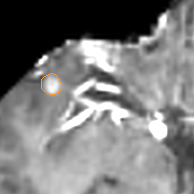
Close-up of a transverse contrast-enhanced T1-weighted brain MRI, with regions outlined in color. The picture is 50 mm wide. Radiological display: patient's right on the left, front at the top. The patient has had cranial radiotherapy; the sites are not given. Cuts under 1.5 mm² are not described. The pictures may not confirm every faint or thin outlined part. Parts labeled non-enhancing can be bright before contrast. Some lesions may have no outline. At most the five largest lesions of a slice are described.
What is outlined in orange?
There is an enhancing metastasis in the right temporal lobe, measuring 6 × 5 mm.